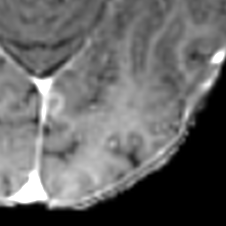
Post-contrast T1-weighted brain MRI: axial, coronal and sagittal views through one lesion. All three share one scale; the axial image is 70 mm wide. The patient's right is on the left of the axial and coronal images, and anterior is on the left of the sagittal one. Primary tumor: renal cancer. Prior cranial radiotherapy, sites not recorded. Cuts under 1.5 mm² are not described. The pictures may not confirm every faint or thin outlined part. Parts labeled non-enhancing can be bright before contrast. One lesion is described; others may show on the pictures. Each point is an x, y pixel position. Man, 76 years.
Axial: 9 × 8 mm, (53, 102).
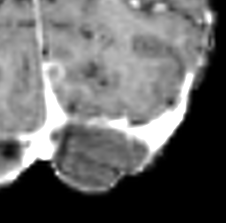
Coronal: 8 × 7 mm, (54, 71).
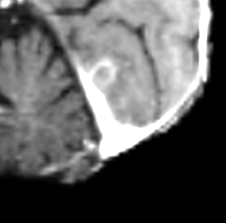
Sagittal: 9 × 8 mm, (105, 70).
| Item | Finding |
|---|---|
| Lesion | metastasis near the midline |
| Size | 9 × 8 mm axial, 7 mm high, 0.23 mL |
| Non-enhancing core | 11% |